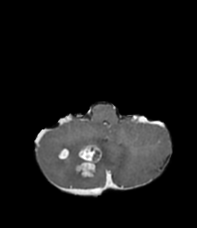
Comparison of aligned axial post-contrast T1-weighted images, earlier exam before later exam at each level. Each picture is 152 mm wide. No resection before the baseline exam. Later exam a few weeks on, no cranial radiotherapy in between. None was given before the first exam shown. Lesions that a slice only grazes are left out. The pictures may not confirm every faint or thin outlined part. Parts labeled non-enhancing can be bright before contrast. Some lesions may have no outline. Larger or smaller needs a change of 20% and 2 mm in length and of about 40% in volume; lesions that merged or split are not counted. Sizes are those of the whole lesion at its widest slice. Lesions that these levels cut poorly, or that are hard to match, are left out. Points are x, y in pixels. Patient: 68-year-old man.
Level 1, earlier: lesion in the right cerebellar hemisphere, 10 mm, (65, 153).
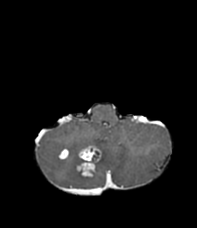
Level 1, later: the lesion in the right cerebellar hemisphere measures 11 mm, previously 10 mm (volume 0.27 to 0.22 mL), (65, 153).
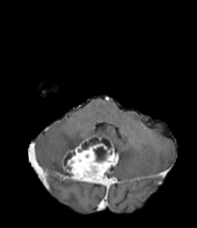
Level 2, earlier: lesion in the medial cerebellum, mostly on the right, 46 mm, (94, 157).
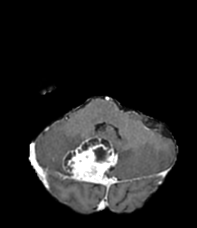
Level 2, later: the lesion in the medial cerebellum, mostly on the right is about the same size (46 and 44 mm), (94, 157).
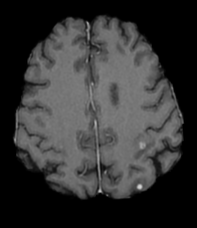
Level 3, earlier: lesion in the left parietal lobe, 6 mm, (139, 186).
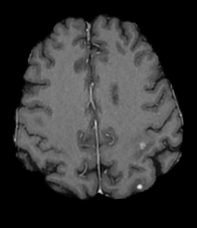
Level 3, later: the lesion in the left parietal lobe measures 5 mm against 6 mm before (volume 0.07 to 0.05 mL), (139, 186).
{"changes": "one stable"}